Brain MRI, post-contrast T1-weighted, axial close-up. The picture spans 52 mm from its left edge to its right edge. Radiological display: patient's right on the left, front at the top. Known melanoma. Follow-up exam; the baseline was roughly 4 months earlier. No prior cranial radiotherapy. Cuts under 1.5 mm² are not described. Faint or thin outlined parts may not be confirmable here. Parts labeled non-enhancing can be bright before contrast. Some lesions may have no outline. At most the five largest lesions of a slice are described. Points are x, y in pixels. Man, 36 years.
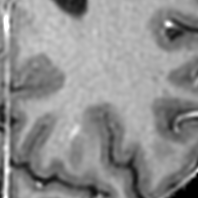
- There is an enhancing lesion in the left parietal lobe, measuring 4 mm. Position: (74, 131).